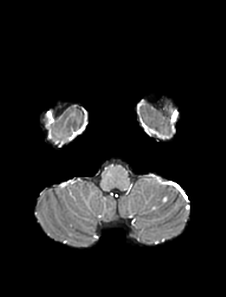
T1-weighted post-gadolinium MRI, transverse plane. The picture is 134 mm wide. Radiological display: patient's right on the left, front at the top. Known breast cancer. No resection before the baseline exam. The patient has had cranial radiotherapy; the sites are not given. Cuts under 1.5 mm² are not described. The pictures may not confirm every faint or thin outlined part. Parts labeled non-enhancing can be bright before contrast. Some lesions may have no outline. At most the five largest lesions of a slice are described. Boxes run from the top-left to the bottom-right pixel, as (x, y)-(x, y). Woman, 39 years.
Three lesions are outlined on this slice. In the right cerebellar hemisphere there is a poorly enhancing lesion, 2 mm. Position: box (69, 233)-(72, 236). A metastasis, 3 mm, lies in the left cerebellar hemisphere. Position: box (152, 206)-(156, 210). In the left cerebellar hemisphere there is an enhancing lesion, 4 mm. Position: box (162, 197)-(168, 203).